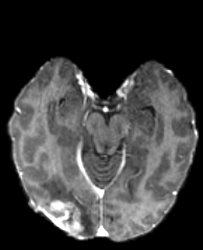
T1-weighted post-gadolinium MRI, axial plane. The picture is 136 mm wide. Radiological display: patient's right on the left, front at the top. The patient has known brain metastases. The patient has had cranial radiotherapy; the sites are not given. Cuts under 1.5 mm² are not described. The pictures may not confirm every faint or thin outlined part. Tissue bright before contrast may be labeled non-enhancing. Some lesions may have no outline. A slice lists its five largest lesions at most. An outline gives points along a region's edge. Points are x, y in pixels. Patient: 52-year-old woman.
Findings: Postoperative cavity near the tentorium on the right, 27 × 18 mm. Position: outline (53, 204) (66, 204) (71, 209) (76, 210) (74, 215) (79, 218) (79, 223) (82, 225) (81, 233) (71, 238) (69, 235) (59, 231) (53, 225) (53, 218) (58, 220) (61, 216) (59, 213) (50, 210) (50, 206). There is enhancing tissue at the cavity margin over the right cerebral hemisphere, measuring 25 mm long and up to 4 mm thick. In the picture: outline (52, 200) (61, 200) (64, 203) (71, 202) (76, 204) (78, 209) (81, 211) (81, 223) (79, 224) (78, 223) (78, 218) (74, 216) (74, 213) (76, 211) (75, 210) (70, 209) (65, 204) (55, 204) (53, 206) (49, 206).
Impression: Enhancing tissue at the cavity margin over the right cerebral hemisphere.